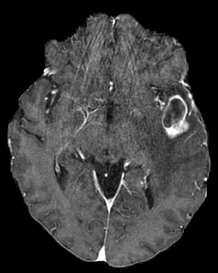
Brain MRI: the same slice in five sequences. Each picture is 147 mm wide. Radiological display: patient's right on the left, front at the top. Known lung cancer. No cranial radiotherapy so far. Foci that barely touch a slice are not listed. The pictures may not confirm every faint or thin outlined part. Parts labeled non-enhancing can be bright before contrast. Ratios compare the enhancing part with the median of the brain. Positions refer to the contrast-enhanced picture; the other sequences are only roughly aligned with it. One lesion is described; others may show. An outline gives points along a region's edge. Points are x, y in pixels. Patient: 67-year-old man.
Post-contrast T1-weighted image.
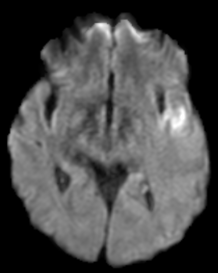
Diffusion-weighted image.
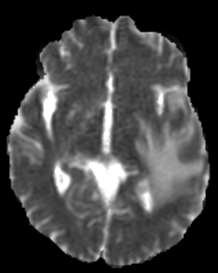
ADC map.
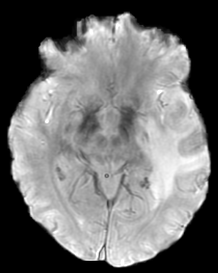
Susceptibility-weighted image.
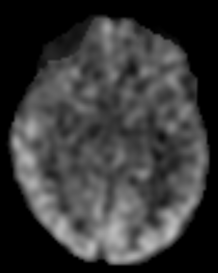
Arterial spin labeling perfusion image.
There is a ring-enhancing lesion in the left cerebral hemisphere, measuring 31 × 21 mm. It is ring-enhancing. In the picture: outline 177,94 188,105 189,128 184,134 170,139 161,125 161,108 171,96. The ADC of the enhancing part is about 1.4 times that of brain. There is no marked susceptibility signal loss in it. The ASL signal of the enhancing part is about 1.2 times that of brain.